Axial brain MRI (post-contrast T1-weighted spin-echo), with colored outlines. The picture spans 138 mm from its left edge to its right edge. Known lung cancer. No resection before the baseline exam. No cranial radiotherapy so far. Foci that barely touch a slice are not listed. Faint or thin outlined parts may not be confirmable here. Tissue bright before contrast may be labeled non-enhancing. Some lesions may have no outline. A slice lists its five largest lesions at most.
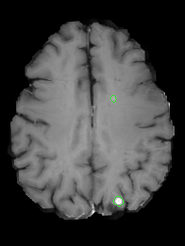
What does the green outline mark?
There is a faint lesion in the left frontal lobe, measuring 5 mm. An enhancing nodule, 7 × 7 mm, lies in the left parieto-occipital region.